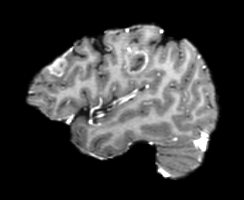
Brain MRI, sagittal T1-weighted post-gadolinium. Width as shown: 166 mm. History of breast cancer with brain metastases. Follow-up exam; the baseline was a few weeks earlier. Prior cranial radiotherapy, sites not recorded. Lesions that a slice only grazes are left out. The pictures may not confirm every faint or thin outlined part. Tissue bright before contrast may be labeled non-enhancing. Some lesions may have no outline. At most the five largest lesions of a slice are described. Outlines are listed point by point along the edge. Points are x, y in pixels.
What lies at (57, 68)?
An enhancing metastasis, 14 × 12 mm, lies in the right frontal lobe. It is partly non-enhancing.
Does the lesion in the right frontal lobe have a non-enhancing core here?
Yes, a non-enhancing core is outlined in it.